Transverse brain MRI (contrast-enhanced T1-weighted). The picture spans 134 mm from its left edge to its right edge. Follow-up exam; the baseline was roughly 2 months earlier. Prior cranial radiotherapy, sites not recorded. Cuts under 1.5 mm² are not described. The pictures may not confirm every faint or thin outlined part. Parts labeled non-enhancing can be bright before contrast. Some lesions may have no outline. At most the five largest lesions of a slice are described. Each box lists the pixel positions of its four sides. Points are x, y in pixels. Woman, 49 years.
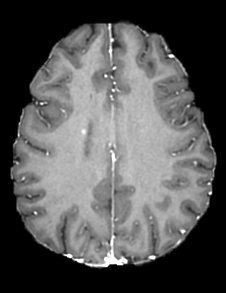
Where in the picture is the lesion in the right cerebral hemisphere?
Box left=80, top=129, right=86, bottom=135.
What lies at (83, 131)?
A metastasis in the right cerebral hemisphere measures 4 mm.